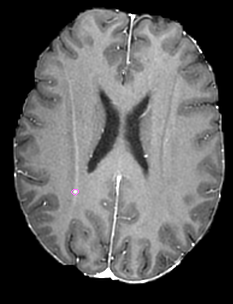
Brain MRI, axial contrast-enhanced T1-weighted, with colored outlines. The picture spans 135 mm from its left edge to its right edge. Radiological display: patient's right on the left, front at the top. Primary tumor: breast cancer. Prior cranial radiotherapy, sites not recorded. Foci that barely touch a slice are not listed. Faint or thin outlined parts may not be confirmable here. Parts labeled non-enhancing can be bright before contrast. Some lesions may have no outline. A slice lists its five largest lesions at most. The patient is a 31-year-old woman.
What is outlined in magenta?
There is an enhancing lesion in the right parietal lobe, measuring 4 mm.